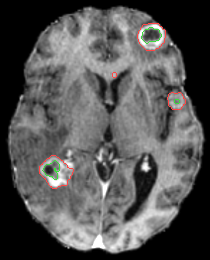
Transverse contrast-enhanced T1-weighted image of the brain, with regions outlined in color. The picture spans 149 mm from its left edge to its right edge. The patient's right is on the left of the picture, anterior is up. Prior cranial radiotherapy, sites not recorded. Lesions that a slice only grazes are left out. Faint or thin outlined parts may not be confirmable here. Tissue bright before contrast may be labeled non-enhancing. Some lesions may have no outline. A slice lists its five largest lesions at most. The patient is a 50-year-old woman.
Red: tumor; green: non-enhancing core.
An enhancing metastasis in the right temporoparietal region measures 24 × 23 mm. Its center does not enhance. A lesion, 3 mm, lies in or next to the corpus callosum. Its enhancement is faint at this level. An enhancing mass in the left frontal lobe measures 20 × 19 mm. A rim of enhancement surrounds a non-enhancing core. A metastatic lesion, 13 × 12 mm, lies in the left frontotemporal region. A small part of it does not enhance.